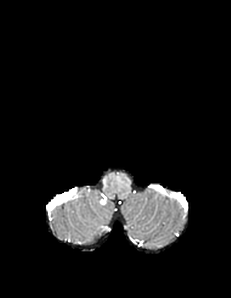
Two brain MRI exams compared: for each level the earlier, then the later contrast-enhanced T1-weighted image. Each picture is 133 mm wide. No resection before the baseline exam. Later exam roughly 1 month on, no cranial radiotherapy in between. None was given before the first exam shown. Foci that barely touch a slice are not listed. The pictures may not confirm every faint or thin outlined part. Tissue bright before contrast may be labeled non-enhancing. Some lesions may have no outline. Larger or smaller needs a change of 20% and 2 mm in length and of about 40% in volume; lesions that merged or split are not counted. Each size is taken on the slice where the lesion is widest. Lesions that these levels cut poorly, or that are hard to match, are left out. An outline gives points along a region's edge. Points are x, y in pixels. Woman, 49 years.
Level 1, earlier: lesion in the right posterior fossa, 5 mm, outline (100, 199) (105, 199) (107, 201) (107, 205) (100, 205) (99, 204).
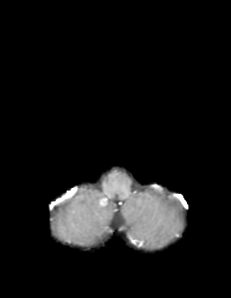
Level 1, later: the lesion in the right posterior fossa measures 7 mm against 5 mm before (volume 0.05 to 0.10 mL), outline (102, 198) (108, 198) (108, 205) (105, 208) (101, 208) (99, 205) (99, 200).
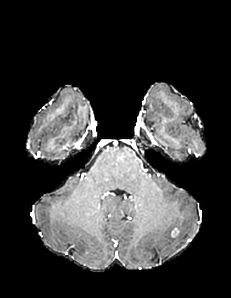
Level 2, earlier: lesion in the left cerebellar hemisphere, 7 mm.
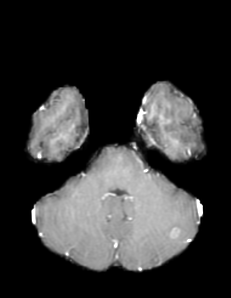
Level 2, later: the lesion in the left cerebellar hemisphere measures 9 mm, previously 7 mm (volume 0.11 to 0.23 mL).
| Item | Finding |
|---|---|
| Lesions described | 2 |